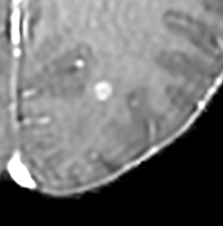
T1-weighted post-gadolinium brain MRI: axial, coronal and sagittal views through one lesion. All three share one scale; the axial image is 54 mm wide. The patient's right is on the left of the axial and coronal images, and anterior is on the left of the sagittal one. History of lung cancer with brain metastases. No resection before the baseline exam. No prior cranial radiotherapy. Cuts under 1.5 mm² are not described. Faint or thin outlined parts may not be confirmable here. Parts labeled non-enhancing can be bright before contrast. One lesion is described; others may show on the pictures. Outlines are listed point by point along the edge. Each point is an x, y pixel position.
Axial: 6 × 5 mm, outline 102,80 112,84 112,94 108,100 98,101 94,97 94,86.
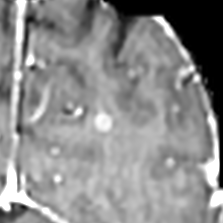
Coronal: 6 × 5 mm, outline 99,108 113,119 109,133 94,129 93,118.
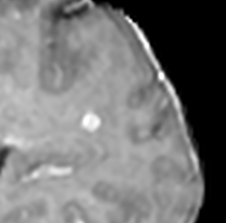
Sagittal: 6 × 5 mm, outline 87,107 101,118 98,133 78,129.
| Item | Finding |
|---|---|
| Lesion | enhancing metastasis in the left parieto-occipital region |
| Size | 6 × 5 mm axial, 6 mm high, 0.06 mL |